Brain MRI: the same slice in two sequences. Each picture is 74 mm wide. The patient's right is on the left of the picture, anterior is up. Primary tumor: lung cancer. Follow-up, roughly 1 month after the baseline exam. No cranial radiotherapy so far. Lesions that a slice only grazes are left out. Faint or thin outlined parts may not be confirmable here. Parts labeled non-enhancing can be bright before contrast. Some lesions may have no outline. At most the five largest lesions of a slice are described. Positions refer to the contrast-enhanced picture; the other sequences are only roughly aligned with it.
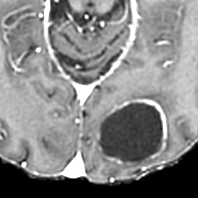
Contrast-enhanced T1-weighted image.
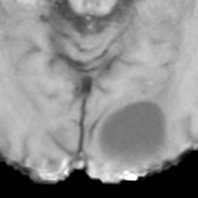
Pre-contrast T1-weighted image.
Findings: In the left cerebral hemisphere there is a largely non-enhancing lesion, 29 × 26 mm. It is ring-enhancing.
Impression: Largely non-enhancing lesion in the left cerebral hemisphere.